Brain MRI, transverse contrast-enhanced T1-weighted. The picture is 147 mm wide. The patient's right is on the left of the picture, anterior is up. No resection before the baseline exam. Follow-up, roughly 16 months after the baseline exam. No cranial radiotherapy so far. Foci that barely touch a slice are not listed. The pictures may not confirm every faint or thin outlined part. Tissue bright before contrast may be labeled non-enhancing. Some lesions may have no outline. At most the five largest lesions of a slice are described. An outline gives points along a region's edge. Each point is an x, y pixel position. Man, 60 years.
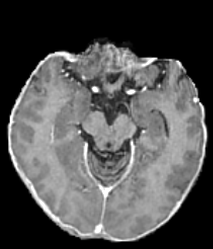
{"lesion 1": "sheet-like enhancing lesion on both sides of the midline, 143 mm from end to end in three parts; parts at outline (55, 52) (59, 52) (38, 69) (14, 113) (14, 129) (11, 133) (14, 155) (17, 157) (18, 167) (33, 182) (35, 191) (42, 201) (52, 208) (55, 215) (82, 233) (91, 234) (94, 238) (83, 238) (82, 240) (56, 226) (55, 222) (35, 202) (15, 170) (8, 152) (8, 123) (15, 99) (38, 62) (48, 54) and outline (193, 181) (193, 186) (190, 188) (190, 191) (187, 194) (186, 198) (180, 205) (179, 210) (169, 219) (169, 221) (167, 221) (163, 226) (158, 228) (153, 233) (150, 233) (147, 236) (135, 241) (105, 240) (106, 236) (115, 236) (117, 238) (130, 238) (140, 236) (146, 230) (150, 230) (152, 227) (154, 227) (155, 224) (161, 224) (166, 219) (169, 211) (173, 209) (179, 198) and outline (203, 109) (206, 110) (206, 119) (204, 121) (206, 123) (207, 127) (206, 156) (204, 158) (203, 167) (201, 169) (200, 174) (197, 179) (193, 180) (196, 175) (196, 170) (199, 167) (200, 162) (199, 156) (202, 154) (203, 149) (202, 143) (205, 141) (203, 139) (203, 127) (200, 125) (200, 122) (202, 120) (202, 110)"}